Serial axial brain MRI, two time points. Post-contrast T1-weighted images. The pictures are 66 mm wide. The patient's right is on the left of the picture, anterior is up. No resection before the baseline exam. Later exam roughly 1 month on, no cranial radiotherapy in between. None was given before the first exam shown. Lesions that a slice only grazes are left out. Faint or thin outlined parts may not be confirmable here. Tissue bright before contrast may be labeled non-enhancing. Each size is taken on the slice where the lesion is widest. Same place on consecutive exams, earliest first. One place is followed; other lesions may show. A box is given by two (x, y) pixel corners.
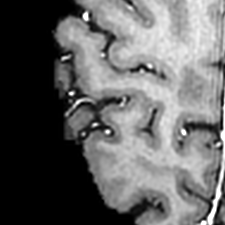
First exam: no lesion outlined at this place.
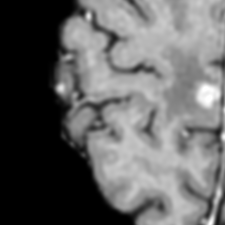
Second exam: 4 mm, 0.03 mL, box (54, 80)-(69, 95).
- A lesion in the right parietal region is followed.
- On the second exam, it is new, measuring 4 mm.